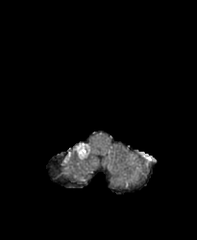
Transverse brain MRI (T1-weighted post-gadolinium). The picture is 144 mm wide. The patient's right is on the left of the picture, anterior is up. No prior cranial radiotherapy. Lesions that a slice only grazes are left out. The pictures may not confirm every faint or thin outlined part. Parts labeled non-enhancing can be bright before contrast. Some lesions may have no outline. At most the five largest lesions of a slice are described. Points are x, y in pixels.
In the right cerebellar hemisphere there is an enhancing metastasis, 12 × 11 mm. In the picture: (83, 149).